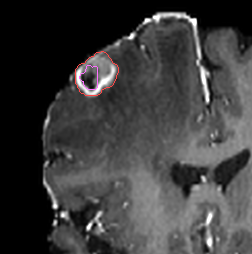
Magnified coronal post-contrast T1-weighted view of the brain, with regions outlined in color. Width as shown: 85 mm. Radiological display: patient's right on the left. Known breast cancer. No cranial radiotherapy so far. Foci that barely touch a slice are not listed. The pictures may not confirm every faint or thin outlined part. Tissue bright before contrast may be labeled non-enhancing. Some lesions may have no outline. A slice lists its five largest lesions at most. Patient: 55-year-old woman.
Red: tumor; magenta: non-enhancing core.
- In the right frontal lobe there is an enhancing lesion, 16 × 13 mm. It has a non-enhancing center.